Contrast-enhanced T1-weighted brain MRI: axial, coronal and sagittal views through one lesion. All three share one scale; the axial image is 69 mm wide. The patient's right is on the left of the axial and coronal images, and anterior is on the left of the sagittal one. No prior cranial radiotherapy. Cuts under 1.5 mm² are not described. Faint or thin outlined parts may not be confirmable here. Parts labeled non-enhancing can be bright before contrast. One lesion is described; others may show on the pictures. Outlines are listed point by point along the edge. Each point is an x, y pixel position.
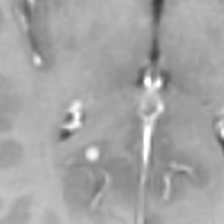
Axial: 5 × 5 mm, outline 88,147 100,150 99,161 84,159.
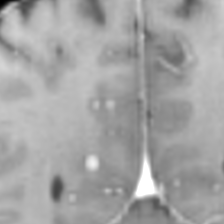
Coronal: 6 × 5 mm, outline 87,154 100,155 99,170 84,169.
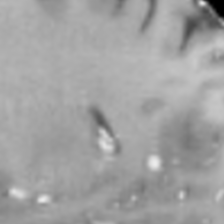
Sagittal: 5 × 4 mm, outline 150,154 160,156 160,168 157,172 149,169.
Findings: The images show an enhancing lesion in the right parietal lobe. It measures 5 × 5 mm in the axial plane and 5 mm in total height, with a volume of 0.06 mL.